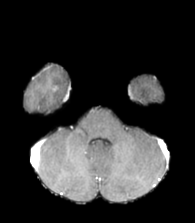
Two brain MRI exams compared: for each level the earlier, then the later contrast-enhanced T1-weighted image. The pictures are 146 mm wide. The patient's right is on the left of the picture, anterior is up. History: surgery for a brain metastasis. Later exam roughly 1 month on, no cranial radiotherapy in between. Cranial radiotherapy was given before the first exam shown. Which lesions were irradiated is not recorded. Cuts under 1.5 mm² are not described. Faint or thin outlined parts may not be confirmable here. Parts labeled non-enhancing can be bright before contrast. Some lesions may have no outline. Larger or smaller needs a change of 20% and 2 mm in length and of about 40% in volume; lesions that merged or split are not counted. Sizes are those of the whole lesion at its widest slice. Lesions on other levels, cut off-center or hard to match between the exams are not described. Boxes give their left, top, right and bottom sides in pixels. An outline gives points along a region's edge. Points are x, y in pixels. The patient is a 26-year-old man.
Level 1, earlier: lesion in the right temporal lobe, 7 mm.
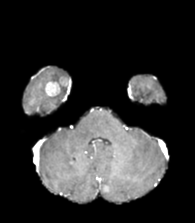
Level 1, later: the lesion in the right temporal lobe has grown from 7 to 21 mm (volume 0.13 to 1.1 mL).
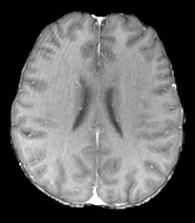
Level 2, earlier: no lesion outlined.
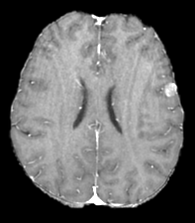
Level 2, later: the lesion in the left frontal lobe is visible now (11 mm) and was not on the earlier exam.
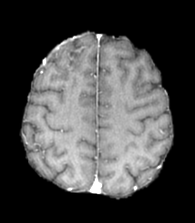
Level 3, earlier: enhancement along the surgical cavity in the right frontal lobe, 14 mm, faint, largest parts at box left=67, top=53, right=70, bottom=55 and box left=67, top=67, right=73, bottom=71 and outline (81, 47) (85, 47) (83, 49) (80, 52) (80, 53) (77, 52) (75, 52) (77, 49) (79, 49).
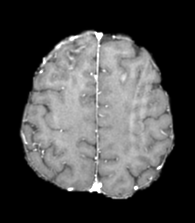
Level 3, later: the enhancing tissue at the cavity margin in the right frontal lobe has a volume of 0.33 mL, previously 0.20 mL, parts at box left=68, top=55, right=74, bottom=60 and box left=69, top=66, right=74, bottom=70 and outline (84, 47) (78, 52) (77, 51) (72, 51) (72, 49) (74, 50) (78, 49) (80, 47) (83, 47); the lesion in the left frontal lobe is new, measuring 7 mm, box left=121, top=74, right=128, bottom=81.
- Among the lesions described: one larger, one new and one newly visible.